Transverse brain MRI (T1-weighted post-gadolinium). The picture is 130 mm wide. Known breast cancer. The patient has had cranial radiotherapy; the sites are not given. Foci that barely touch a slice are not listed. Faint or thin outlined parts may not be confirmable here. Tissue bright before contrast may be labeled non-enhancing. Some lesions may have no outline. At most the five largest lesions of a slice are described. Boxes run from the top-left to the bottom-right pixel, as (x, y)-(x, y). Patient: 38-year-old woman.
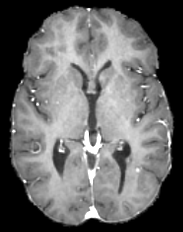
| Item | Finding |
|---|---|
| Outlined lesions | 2 |
| Lesion 1 | lesion in the left cerebral hemisphere, 4 mm; box (99, 76)-(104, 80) |
| Lesion 2 | metastasis in the left cerebral hemisphere, 5 × 4 mm; box (135, 167)-(140, 174) |